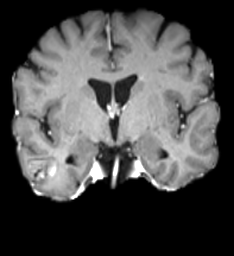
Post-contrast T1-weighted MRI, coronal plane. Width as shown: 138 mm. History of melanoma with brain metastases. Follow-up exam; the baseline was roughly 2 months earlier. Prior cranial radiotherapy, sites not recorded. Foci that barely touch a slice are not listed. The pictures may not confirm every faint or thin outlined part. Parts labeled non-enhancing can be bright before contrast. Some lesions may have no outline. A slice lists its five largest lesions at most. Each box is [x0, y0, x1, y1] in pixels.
Findings: A metastatic lesion in the right temporal lobe measures 20 × 18 mm. It has a part labeled non-enhancing. Location in the picture: box [26, 157, 58, 182].
Impression: Metastasis in the right temporal lobe.